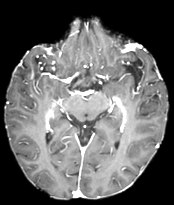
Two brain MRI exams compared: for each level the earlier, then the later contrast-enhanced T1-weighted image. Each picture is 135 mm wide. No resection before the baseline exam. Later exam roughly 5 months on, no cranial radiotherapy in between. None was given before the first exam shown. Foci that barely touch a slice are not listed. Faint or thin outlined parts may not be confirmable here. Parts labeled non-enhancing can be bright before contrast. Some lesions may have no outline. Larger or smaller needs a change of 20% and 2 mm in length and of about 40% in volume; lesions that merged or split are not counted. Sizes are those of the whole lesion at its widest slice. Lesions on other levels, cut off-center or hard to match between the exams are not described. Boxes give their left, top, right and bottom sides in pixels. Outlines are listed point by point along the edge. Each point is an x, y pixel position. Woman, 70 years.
Level 1, earlier: lesion in the right temporal lobe, 4 mm, box left=30, top=94, right=33, bottom=97.
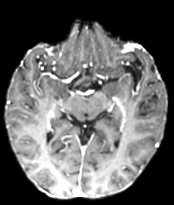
Level 1, later: the lesion in the right temporal lobe measures 3 mm against 4 mm before (volume 0.01 to 0.01 mL), box left=30, top=94, right=34, bottom=97.
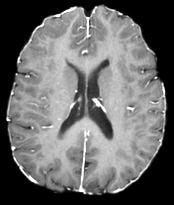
Level 2, earlier: lesion over the right frontal region, 6 mm, outline (71, 7) (76, 7) (75, 10) (69, 11).
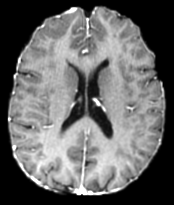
Level 2, later: the lesion over the right frontal region is larger: 16 mm, previously 6 mm, outline (72, 7) (77, 7) (77, 9) (71, 13) (69, 13) (65, 15) (62, 14) (65, 11) (67, 11).
Among the lesions described: one larger.